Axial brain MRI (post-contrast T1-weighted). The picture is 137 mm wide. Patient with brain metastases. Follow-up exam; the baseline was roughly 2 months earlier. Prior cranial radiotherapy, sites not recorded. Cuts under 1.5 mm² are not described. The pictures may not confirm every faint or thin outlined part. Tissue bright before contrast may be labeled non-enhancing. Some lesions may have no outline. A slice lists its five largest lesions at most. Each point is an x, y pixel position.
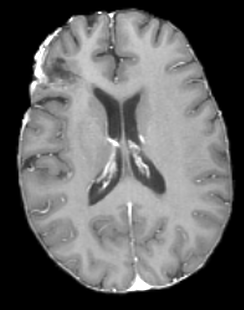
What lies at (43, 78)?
Enhancement along the surgical cavity in the right frontal lobe measures 14 × 9 mm in two parts.